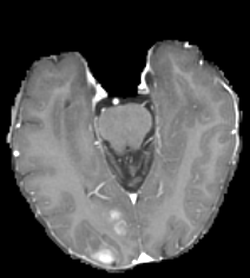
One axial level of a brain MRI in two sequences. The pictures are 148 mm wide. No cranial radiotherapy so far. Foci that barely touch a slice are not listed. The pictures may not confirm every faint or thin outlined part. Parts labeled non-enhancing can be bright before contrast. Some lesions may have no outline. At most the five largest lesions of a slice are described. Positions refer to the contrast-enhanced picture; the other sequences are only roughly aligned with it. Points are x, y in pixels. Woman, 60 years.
T1-weighted post-gadolinium image.
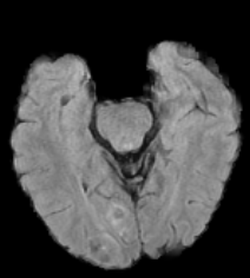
FLAIR image.
- Two lesions are outlined on this slice.
- In the right parieto-occipital region there is a lesion, 22 × 14 mm. It has a part labeled non-enhancing. In the picture: (104, 256).
- A metastasis in the right parieto-occipital region measures 18 × 11 mm. It has a part labeled non-enhancing. T2/FLAIR-bright signal of 5 × 4 mm, in keeping with edema, is outlined beside it. In the picture: (114, 215).